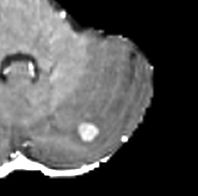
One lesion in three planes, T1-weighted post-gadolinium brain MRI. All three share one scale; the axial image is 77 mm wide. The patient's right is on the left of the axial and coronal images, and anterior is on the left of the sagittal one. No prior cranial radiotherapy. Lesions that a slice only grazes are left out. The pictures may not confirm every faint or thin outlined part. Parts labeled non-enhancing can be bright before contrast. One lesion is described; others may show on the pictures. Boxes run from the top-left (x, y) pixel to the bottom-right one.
Axial: 9 × 8 mm, box (77, 122) to (99, 141).
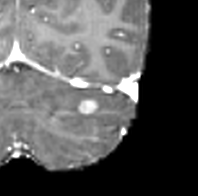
Coronal: 9 × 7 mm, box (77, 99) to (99, 115).
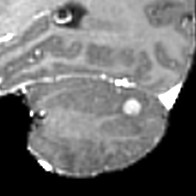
Sagittal: 8 × 7 mm, box (122, 99) to (141, 115).
There is a metastasis in the left cerebellar hemisphere. Overall size: 9 × 8 mm axially, 6 mm craniocaudally; volume 0.22 mL.